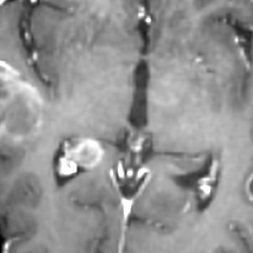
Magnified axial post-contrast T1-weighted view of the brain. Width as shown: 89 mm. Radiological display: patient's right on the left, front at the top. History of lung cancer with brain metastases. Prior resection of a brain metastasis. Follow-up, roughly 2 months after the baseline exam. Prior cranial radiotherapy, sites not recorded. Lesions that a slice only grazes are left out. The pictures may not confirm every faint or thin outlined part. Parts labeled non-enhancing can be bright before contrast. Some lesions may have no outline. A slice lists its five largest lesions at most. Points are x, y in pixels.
A resection cavity of 31 × 18 mm lies in the right temporoparietal region. Position: (21, 105). An enhancing metastasis in the right cerebral hemisphere measures 14 × 12 mm. It has a non-enhancing center. Position: (88, 153).